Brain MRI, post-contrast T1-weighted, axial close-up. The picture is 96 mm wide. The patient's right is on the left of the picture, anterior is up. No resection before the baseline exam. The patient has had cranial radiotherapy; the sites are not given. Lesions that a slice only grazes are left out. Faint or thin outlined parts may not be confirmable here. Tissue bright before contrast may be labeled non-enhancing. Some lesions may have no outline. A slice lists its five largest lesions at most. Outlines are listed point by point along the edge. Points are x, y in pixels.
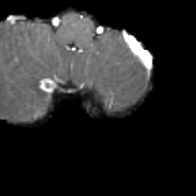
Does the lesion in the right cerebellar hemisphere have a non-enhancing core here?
Yes, a non-enhancing core is outlined in it.
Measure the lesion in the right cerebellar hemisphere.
About 9 × 8 mm.